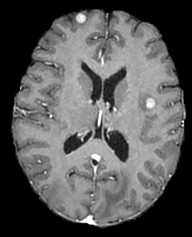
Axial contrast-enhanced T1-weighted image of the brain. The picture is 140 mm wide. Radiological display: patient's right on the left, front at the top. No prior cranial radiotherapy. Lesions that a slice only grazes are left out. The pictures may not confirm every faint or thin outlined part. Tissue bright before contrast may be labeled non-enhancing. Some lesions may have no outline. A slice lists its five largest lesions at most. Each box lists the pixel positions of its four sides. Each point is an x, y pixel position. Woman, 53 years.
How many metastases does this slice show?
Two: 8 × 8 mm in the right frontal lobe and 9 × 9 mm in the left fronto-insular region.
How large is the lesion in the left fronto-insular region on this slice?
About 9 × 9 mm.